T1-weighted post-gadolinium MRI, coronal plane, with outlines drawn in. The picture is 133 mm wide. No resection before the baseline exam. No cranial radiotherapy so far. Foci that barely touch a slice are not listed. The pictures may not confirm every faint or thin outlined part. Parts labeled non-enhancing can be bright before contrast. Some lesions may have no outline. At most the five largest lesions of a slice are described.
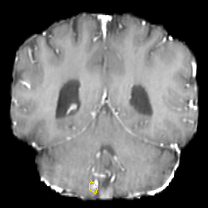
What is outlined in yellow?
A metastasis in the right posterior fossa measures 8 × 5 mm.